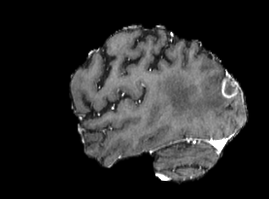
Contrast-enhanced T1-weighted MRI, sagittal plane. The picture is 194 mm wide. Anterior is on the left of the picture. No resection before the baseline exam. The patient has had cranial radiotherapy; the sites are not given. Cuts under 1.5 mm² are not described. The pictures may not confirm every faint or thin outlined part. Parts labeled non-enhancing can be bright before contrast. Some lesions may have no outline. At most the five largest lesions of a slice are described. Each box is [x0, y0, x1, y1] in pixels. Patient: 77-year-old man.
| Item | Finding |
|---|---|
| Lesion 1 | ring-enhancing metastasis in the left occipital lobe, 15 × 13 mm, rim-enhancing; box [221, 79, 239, 99] |